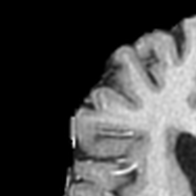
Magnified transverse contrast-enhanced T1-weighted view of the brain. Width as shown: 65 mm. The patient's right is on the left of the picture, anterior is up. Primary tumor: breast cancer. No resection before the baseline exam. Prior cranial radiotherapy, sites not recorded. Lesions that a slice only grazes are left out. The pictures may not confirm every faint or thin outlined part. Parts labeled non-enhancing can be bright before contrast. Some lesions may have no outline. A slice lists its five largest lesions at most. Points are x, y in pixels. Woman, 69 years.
Findings: An enhancing lesion in the right frontal lobe measures 3 mm. In the picture: (139, 45).
Impression: Enhancing nodule in the right frontal lobe.